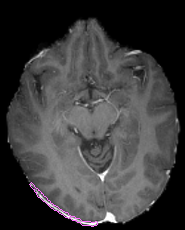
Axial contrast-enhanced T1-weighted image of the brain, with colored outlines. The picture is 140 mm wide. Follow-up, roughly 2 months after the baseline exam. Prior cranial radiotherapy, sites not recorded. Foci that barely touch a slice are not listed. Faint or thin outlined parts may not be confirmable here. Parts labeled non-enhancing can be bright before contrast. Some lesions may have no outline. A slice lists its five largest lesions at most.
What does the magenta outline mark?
On the right there is a plaque-like enhancing deposit, 59 mm long and up to 3 mm thick.